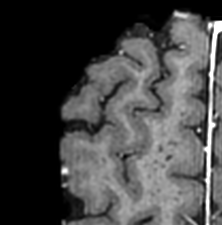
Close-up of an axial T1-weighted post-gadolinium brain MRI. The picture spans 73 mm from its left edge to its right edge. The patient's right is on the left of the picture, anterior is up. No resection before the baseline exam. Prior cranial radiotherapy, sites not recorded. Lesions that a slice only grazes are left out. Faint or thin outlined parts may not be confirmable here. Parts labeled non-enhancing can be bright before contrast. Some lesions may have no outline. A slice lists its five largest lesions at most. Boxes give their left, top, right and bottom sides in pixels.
{"lesion 1": "enhancing nodule in the right frontal region, 3 mm; box left=61, top=166, right=68, bottom=175"}